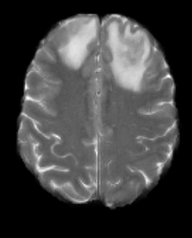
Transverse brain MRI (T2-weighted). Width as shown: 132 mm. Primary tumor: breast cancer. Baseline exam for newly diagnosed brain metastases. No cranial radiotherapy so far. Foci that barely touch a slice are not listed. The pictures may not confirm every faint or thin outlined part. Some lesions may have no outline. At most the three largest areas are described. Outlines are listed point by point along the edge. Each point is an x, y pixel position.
Findings: A lesion of 18 × 15 mm in the left frontal lobe has surrounding bright signal, in keeping with edema, over 56 × 35 mm. Extent of the bright signal: outline (109, 18) (126, 19) (131, 33) (143, 29) (150, 38) (144, 60) (154, 65) (155, 78) (147, 90) (138, 94) (130, 89) (120, 89) (109, 75) (112, 56) (111, 35) (106, 28), with a gap at outline (127, 40) (139, 41) (140, 46) (143, 48) (143, 54) (140, 56) (139, 61) (134, 62) (133, 64) (126, 64) (120, 58) (120, 51) (125, 47). A lesion of 10 × 7 mm in the right frontal lobe has surrounding bright signal, in keeping with edema, over 39 × 23 mm. Extent of the bright signal: outline (91, 18) (97, 19) (97, 32) (90, 40) (89, 50) (78, 68) (69, 68) (59, 58) (58, 36) (67, 32) (70, 26).
Impression: Perilesional edema.